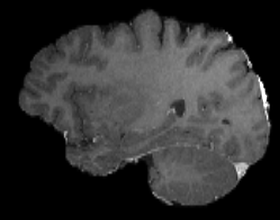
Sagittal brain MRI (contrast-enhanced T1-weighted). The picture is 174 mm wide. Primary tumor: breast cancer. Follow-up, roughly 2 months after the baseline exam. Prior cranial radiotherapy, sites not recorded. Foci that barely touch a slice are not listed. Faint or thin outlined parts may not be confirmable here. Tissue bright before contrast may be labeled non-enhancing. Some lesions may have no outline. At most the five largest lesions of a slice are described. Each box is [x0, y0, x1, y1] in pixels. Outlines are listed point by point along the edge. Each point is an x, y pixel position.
Findings: A sheet-like enhancing lesion over the left parieto-occipital region measures 42 mm from end to end in three parts. In the picture: parts at outline 242,51 244,51 245,52 245,53 248,56 248,57 249,58 249,61 250,62 251,62 251,63 252,64 252,68 251,69 249,69 249,68 247,65 247,62 248,61 245,59 244,56 243,55 242,55 and outline 257,75 260,78 260,81 263,84 263,87 265,90 265,94 267,96 267,102 263,102 262,99 260,98 259,81 256,79 and box [265, 111, 267, 114].
Impression: Sheet-like enhancing lesion over the left parieto-occipital region.